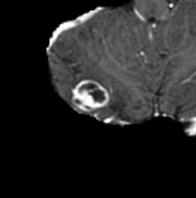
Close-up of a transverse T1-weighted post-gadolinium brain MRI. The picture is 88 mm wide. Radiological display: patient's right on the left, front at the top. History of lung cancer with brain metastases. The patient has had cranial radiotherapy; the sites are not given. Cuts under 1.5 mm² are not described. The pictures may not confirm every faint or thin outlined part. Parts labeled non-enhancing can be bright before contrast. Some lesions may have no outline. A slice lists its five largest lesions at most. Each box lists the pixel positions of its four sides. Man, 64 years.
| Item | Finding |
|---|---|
| Lesion 1 | metastasis in the right cerebellar hemisphere, 18 × 16 mm, non-enhancing center; box left=71, top=79, right=110, bottom=112 |